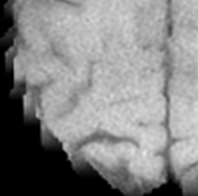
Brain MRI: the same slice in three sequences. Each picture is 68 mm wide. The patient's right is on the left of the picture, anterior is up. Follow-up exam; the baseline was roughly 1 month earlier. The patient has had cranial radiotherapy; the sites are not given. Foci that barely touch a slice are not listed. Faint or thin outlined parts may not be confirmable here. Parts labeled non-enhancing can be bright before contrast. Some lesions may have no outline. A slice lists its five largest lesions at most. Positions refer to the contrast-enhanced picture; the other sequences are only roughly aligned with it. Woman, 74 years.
Pre-contrast T1-weighted image.
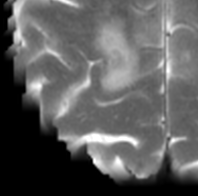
T2-weighted image.
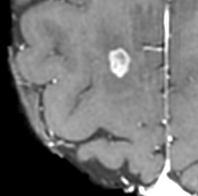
Post-contrast T1-weighted image.
Findings: In the right frontal lobe there is an enhancing metastasis, 11 × 9 mm. It is partly non-enhancing. Surrounding edema measures 26 × 16 mm on this slice.
Impression: Enhancing lesion in the right frontal lobe.